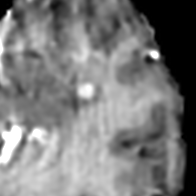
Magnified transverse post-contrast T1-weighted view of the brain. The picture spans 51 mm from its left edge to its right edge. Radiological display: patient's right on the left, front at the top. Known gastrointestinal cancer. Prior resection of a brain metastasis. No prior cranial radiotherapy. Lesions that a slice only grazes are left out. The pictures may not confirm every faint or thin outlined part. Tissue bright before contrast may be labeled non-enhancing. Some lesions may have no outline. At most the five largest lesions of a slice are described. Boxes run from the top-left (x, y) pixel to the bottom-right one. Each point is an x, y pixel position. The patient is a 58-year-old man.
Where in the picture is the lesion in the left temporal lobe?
Box (77, 82) to (96, 101).
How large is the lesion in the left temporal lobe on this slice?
About 6 × 5 mm.